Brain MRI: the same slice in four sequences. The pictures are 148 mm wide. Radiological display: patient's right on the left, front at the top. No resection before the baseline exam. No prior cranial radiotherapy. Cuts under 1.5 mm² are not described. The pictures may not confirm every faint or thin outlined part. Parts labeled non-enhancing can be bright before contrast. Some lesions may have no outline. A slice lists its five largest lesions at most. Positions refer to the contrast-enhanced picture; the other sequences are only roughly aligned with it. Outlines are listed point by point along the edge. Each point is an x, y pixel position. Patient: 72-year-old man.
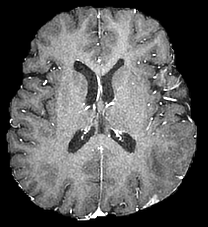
Post-contrast T1-weighted image.
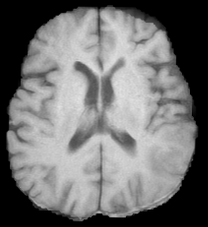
Unenhanced T1-weighted image.
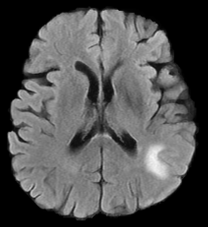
FLAIR image.
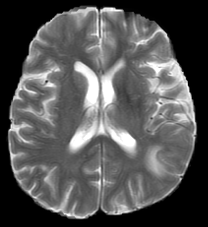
T2-weighted image.
Findings: A metastatic lesion, 9 × 3 mm, lies in the left parieto-occipital region. There is no edema around it at this level. In the picture: outline 154,195 157,195 157,198 148,204.
Impression: Metastatic lesion in the left parieto-occipital region.